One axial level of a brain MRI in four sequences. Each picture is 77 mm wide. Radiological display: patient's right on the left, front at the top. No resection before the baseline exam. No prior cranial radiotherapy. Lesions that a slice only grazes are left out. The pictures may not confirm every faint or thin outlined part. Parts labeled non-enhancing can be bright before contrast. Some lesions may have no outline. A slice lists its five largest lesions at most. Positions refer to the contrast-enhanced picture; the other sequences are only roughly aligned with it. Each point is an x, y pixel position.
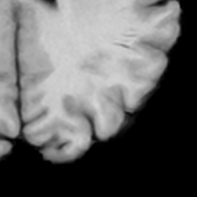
Unenhanced T1-weighted image.
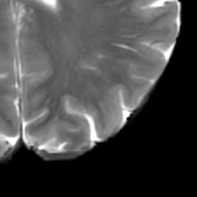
T2-weighted image.
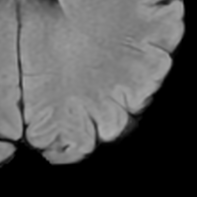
T2 FLAIR image.
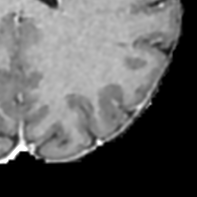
Post-contrast T1-weighted image.
A plaque-like enhancing deposit, 5 mm in the part shown, lies over the right parieto-occipital region. In the picture: (4, 160). A sheet-like enhancing lesion over the left parieto-occipital region measures 31 mm from end to end in two parts. It is faint on this slice. In the picture: parts at (100, 142) and (121, 129). Over the left parieto-occipital region there is a sheet-like enhancing lesion, 11 mm long and up to 2 mm thick. Position: (148, 94).